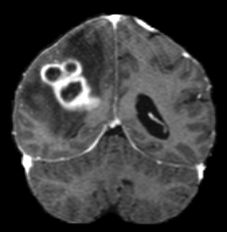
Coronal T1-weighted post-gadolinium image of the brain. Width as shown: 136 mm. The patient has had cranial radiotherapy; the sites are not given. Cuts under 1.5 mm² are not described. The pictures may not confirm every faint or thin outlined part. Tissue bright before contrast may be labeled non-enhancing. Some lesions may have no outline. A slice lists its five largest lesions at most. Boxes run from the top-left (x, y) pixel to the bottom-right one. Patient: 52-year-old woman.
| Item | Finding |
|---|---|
| Lesion 1 | centrally non-enhancing metastasis in the right cerebral hemisphere, 42 × 30 mm, partly non-enhancing; box (40, 58) to (101, 112) |